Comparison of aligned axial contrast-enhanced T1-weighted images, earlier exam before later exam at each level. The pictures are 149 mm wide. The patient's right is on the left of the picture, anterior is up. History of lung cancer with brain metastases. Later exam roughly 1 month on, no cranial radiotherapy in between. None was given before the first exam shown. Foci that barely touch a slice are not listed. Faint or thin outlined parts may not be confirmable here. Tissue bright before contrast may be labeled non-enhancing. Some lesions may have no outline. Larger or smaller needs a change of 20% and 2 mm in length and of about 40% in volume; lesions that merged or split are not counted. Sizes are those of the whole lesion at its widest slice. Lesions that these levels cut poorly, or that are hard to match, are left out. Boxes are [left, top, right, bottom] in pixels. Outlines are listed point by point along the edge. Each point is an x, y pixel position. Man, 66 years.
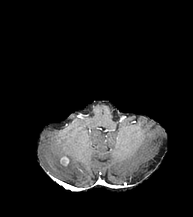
Level 1, earlier: lesion in the right cerebellar hemisphere, 9 mm.
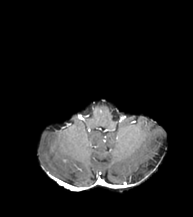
Level 1, later: the lesion in the right cerebellar hemisphere is smaller: 4 mm, previously 9 mm.
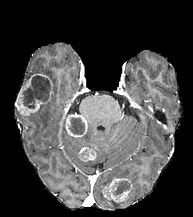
Level 2, earlier: lesion in the right temporal lobe, 39 mm; lesion in the left parieto-occipital region, 32 mm; lesion near the tentorium on the right, 22 mm; lesion in the right posterior fossa, 16 mm.
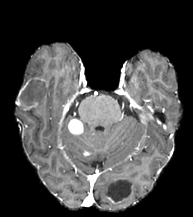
Level 2, later: the lesion in the right temporal lobe decreased from 39 to 31 mm (volume 15 to 6.5 mL); the lesion in the left parieto-occipital region measures 29 mm against 32 mm before (volume 12 to 11 mL); the lesion near the tentorium on the right decreased from 22 to 15 mm (volume 3.6 to 1.7 mL); the lesion in the right posterior fossa has shrunk from 16 to 7 mm.
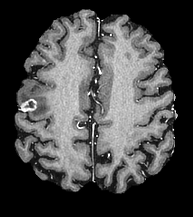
Level 3, earlier: lesion in the right frontoparietal region, 14 mm, outline 29,99 35,99 37,102 37,108 32,112 23,112 21,110 21,105; lesion in the right frontal lobe, 4 mm, box [43, 60, 45, 63].
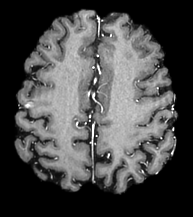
Level 3, later: the lesion in the right frontoparietal region has shrunk from 14 to 8 mm (volume 0.67 to 0.11 mL), outline 28,102 33,102 34,107 26,109 24,105; the lesion in the right frontal lobe is not outlined any more (4 mm before).
Among the lesions described: five smaller and one no longer outlined.